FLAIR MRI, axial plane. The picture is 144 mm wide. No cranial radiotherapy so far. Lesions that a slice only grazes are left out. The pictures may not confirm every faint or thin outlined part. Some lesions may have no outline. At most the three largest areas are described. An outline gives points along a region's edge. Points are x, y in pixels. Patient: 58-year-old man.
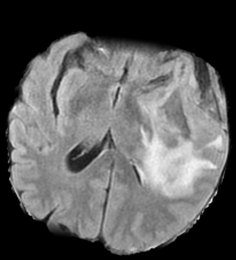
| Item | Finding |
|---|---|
| Edema 1 | 83 × 54 mm in the left temporal lobe; outline 177,62 183,73 191,64 197,83 197,110 215,121 223,135 223,147 202,153 213,167 196,180 191,192 167,198 151,191 139,173 141,129 150,135 153,131 140,102 157,98 160,105 163,98 158,110 180,130 179,142 195,140 187,111 189,83 177,82 167,90, leaving out outline 173,136 176,139 177,144 170,146 169,139 |